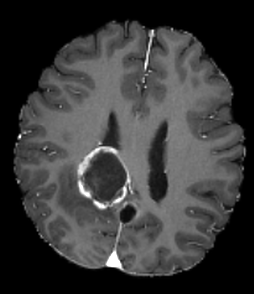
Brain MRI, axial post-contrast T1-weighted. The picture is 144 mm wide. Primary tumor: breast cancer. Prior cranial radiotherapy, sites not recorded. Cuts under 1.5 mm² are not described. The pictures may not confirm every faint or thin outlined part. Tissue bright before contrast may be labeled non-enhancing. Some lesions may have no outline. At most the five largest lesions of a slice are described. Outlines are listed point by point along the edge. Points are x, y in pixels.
{"cavity": "in the right cerebral hemisphere, 30 × 27 mm; outline (100, 150) (116, 154) (128, 177) (111, 203) (97, 202) (90, 190) (84, 190) (80, 178)", "lesion 1": "enhancing tissue at the cavity margin in the right cerebral hemisphere, 37 mm long and up to 6 mm thick; outline (99, 145) (116, 149) (131, 173) (124, 201) (104, 212) (80, 194) (78, 187) (79, 162), except outline (101, 150) (115, 154) (127, 175) (124, 186) (116, 192) (111, 203) (98, 202) (93, 198) (90, 189) (84, 190) (81, 178) (84, 171) (90, 169) (93, 155)"}